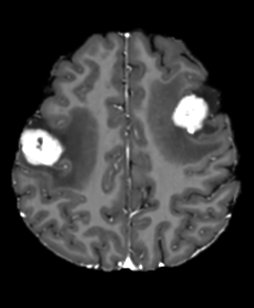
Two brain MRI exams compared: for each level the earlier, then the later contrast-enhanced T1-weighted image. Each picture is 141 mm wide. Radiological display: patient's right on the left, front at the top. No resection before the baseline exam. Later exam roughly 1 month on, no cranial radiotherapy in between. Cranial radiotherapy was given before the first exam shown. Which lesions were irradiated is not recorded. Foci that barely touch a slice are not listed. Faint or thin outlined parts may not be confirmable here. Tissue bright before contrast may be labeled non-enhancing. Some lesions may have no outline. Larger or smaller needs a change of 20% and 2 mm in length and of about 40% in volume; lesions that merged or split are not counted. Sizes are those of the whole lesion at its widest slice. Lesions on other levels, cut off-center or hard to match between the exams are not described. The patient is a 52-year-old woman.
Level 1, earlier: lesion in the right frontoparietal region, 27 mm; lesion in the left frontal lobe, 25 mm.
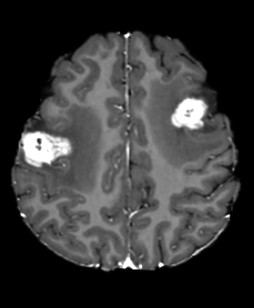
Level 1, later: the lesion in the right frontoparietal region shows no clear change in size (30 mm, previously 27 mm); the lesion in the left frontal lobe measures 24 mm against 25 mm before (volume 4.5 to 3.8 mL).
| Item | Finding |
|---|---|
| Outlined metastases | 2 earlier, 2 later |
| Their volume | 9.8 to 9.0 mL |
| Changes | one stable |